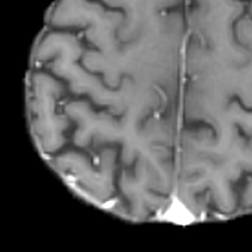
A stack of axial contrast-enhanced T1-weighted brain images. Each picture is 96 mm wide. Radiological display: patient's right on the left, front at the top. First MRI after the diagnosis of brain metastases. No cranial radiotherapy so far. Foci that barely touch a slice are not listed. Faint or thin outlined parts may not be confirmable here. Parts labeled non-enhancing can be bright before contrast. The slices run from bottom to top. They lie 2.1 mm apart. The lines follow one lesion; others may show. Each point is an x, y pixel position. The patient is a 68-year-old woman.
Slice 1: the lesion has no outline here.
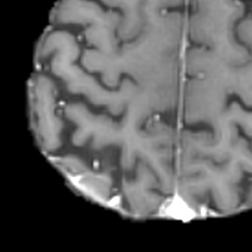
Slice 2: 18 mm long and up to 5 mm thick, (79, 189).
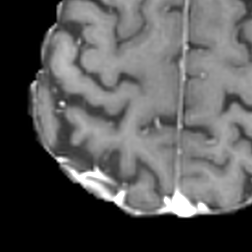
Slice 3: 28 mm long and up to 5 mm thick, (96, 189).
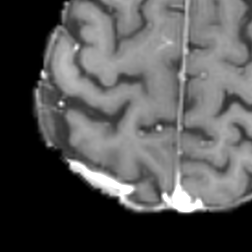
Slice 4: 29 mm long and up to 4 mm thick, (97, 183).
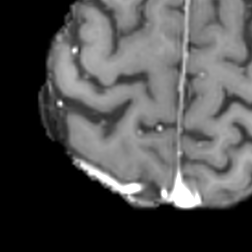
Slice 5: 23 mm long and up to 5 mm thick, (93, 172).
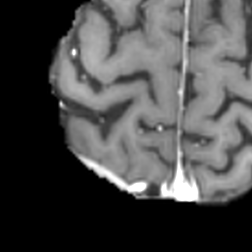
Slice 6: 32 mm long and up to 5 mm thick, (92, 164).
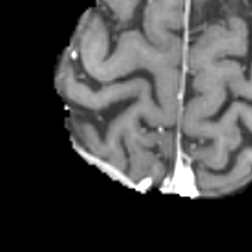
Slice 7: 34 mm long and up to 5 mm thick, (104, 166).
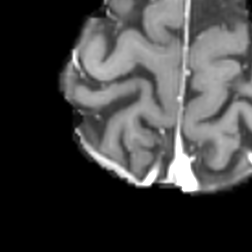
Slice 8: 33 mm long and up to 4 mm thick, (104, 162).
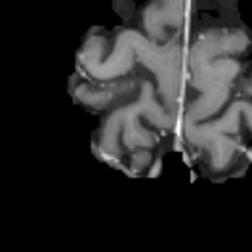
Slice 9: 21 mm long and up to 4 mm thick, (98, 152).
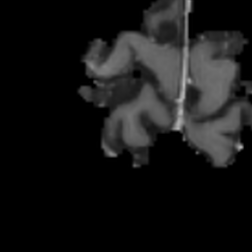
Slice 10: 8 × 4 mm, (110, 152).
- The images show a thin, surface-based enhancing metastasis over the right parietal region.
- It extends over 34 mm in the axial plane and 19 mm in height; volume 1.5 mL.